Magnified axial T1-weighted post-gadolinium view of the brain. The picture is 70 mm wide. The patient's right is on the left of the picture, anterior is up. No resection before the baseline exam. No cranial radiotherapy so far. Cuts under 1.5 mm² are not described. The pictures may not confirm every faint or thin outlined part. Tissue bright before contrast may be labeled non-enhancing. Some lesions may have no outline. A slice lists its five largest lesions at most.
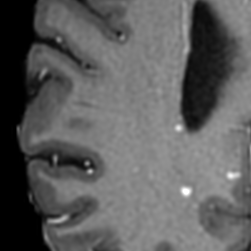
Findings: A metastasis in the right cerebral hemisphere measures 3 mm. There is a metastasis in the right parietal lobe, measuring 5 × 5 mm. It has a part labeled non-enhancing. There is an enhancing lesion near the midline, measuring 4 mm.
Impression: Multiple brain metastases.